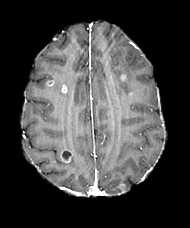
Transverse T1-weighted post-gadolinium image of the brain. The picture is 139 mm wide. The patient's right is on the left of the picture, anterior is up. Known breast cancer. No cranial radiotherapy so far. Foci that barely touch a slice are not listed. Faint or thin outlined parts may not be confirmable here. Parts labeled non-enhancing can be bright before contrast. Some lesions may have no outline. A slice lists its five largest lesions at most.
This slice shows six metastases. A metastasis in the right frontal lobe measures 7 × 6 mm. An enhancing lesion in the right frontoparietal region measures 11 × 11 mm. A rim of enhancement surrounds a non-enhancing core. An enhancing nodule in the right frontal lobe measures 8 × 6 mm. There is an enhancing metastasis in the left parietal lobe, measuring 6 × 5 mm. An enhancing lesion in the left frontal lobe measures 6 × 6 mm.